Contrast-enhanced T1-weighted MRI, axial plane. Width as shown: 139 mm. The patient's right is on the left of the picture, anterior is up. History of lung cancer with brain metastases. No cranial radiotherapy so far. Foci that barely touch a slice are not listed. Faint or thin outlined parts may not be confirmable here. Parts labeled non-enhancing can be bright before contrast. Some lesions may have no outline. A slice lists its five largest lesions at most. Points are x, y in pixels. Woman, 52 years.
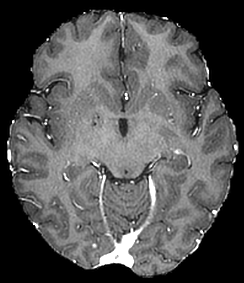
There is an enhancing nodule near the tentorium on the right, measuring 4 mm. Position: (94, 245).